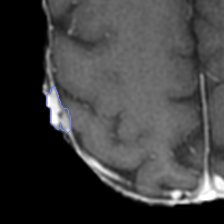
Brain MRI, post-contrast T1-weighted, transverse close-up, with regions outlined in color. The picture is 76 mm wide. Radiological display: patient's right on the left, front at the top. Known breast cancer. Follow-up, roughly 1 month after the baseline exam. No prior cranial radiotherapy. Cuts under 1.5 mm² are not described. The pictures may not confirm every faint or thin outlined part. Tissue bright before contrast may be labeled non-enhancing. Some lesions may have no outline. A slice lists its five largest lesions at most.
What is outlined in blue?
There is a plaque-like enhancing deposit over the right parietal region, measuring 16 mm long and up to 5 mm thick.